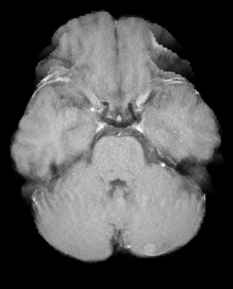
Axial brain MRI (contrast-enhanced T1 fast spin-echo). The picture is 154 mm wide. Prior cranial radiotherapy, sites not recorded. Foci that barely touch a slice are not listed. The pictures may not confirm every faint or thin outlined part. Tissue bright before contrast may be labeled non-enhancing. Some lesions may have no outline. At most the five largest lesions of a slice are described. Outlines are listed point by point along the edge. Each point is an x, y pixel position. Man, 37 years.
- In the left cerebellar hemisphere there is a faint lesion, 8 × 7 mm. In the picture: outline 147,241 154,244 151,254 142,252.